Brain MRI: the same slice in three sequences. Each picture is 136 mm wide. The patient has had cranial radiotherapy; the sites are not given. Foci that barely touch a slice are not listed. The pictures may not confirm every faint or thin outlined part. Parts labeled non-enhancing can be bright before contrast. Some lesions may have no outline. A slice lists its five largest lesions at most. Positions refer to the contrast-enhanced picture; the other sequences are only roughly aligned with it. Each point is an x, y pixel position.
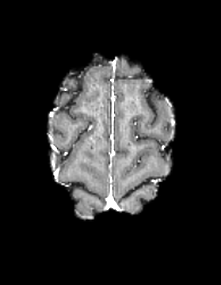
Post-contrast T1-weighted image.
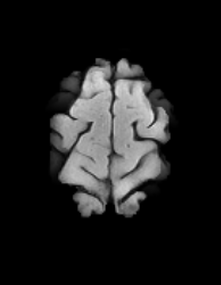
FLAIR image.
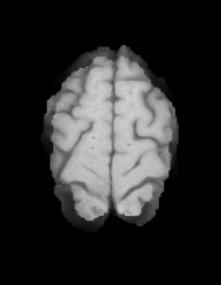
Unenhanced T1-weighted image.
Findings: A metastasis, 5 × 3 mm, lies in the right frontal lobe. Location in the picture: (90, 138).
Impression: Metastasis in the right frontal lobe.